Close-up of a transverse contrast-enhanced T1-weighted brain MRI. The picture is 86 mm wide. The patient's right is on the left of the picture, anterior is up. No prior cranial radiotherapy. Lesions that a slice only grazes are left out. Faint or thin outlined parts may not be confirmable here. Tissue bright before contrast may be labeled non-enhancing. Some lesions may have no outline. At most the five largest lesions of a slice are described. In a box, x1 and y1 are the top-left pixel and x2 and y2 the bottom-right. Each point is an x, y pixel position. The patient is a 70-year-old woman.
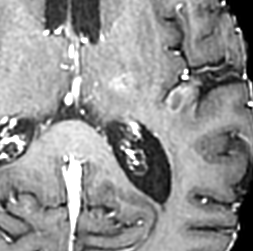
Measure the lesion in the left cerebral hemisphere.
About 11 × 8 mm.
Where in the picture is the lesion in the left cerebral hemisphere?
Box x1=166 y1=86 x2=191 y2=115.